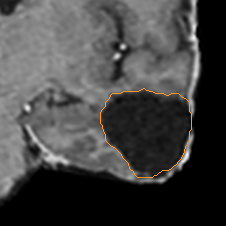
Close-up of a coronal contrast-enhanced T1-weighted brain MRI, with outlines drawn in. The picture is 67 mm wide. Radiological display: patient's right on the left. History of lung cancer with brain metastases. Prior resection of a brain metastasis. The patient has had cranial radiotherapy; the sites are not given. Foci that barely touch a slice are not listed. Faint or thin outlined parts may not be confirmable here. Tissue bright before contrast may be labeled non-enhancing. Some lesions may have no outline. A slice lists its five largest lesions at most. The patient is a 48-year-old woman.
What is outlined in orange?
There is a surgical cavity in the left temporal lobe, 28 × 26 mm on this slice.